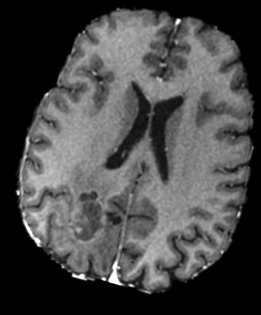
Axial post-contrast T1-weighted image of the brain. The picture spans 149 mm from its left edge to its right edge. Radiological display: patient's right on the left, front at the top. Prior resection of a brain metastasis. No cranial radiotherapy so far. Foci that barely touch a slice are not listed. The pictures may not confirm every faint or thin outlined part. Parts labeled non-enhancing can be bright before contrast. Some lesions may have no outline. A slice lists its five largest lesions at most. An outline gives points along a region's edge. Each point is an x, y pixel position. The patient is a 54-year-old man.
There is a surgical cavity in the right parietal lobe, 32 × 22 mm on this slice. Position: parts at outline 61,242 67,242 71,247 71,253 68,256 60,251 60,247 62,246 and outline 88,190 98,195 104,229 93,242 74,243 62,229 77,208 77,196.